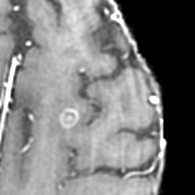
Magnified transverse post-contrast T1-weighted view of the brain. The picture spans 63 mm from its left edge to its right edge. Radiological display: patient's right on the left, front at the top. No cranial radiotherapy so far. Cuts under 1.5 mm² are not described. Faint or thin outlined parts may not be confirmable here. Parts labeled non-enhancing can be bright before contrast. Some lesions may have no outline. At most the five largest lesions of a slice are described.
An enhancing nodule in the left frontal lobe measures 8 × 7 mm. A non-enhancing core lies within it.